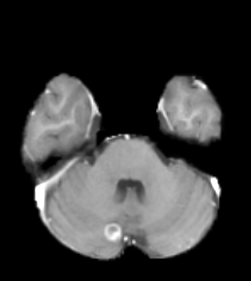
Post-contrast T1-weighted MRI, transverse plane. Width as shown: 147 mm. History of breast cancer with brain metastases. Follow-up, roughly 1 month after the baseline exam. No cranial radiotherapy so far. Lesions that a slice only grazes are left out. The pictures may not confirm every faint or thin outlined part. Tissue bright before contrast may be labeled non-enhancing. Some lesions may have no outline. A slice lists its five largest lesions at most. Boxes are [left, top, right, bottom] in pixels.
{"lesion 1": "lesion in the right temporal lobe, 4 mm, faint; box [81, 104, 87, 108]", "lesion 2": "metastasis in the right cerebellar hemisphere, 12 × 12 mm, non-enhancing center; box [103, 223, 123, 242]", "lesion 3": "faint lesion in the left cerebellar hemisphere, 3 mm; box [179, 244, 182, 248]", "lesion 4": "poorly enhancing lesion in the left cerebellar hemisphere, 3 mm; box [191, 238, 194, 242]"}